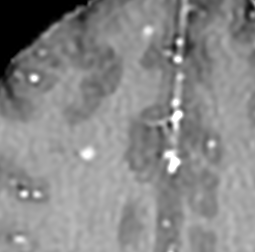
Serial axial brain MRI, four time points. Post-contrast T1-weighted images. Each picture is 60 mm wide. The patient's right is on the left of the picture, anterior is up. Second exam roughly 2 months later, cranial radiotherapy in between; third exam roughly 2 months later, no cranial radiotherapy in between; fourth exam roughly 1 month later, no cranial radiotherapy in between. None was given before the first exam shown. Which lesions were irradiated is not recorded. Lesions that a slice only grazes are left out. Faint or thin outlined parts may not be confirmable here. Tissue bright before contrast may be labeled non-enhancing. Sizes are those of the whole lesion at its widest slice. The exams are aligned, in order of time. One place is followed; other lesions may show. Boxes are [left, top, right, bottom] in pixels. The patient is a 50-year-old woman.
First exam: 5 mm, 0.04 mL, box [79, 144, 97, 162].
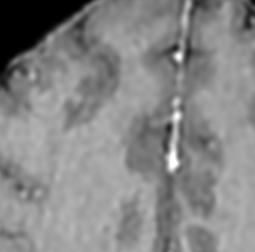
Second exam: no lesion outlined at this place.
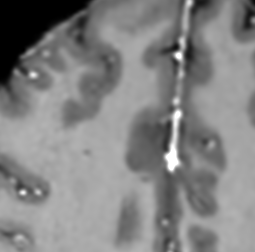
Third exam: no lesion outlined at this place.
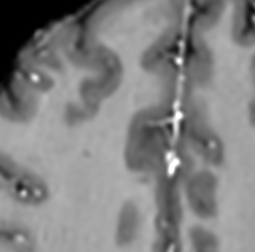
Fourth exam: no lesion outlined at this place.
Findings: A lesion in the right frontal lobe is followed. On the second exam, it is not outlined any more (5 mm before). On the third exam, it still has no outline. On the fourth exam, it still has no outline.
Impression: Lesion in the right frontal lobe: no longer outlined.